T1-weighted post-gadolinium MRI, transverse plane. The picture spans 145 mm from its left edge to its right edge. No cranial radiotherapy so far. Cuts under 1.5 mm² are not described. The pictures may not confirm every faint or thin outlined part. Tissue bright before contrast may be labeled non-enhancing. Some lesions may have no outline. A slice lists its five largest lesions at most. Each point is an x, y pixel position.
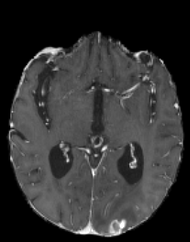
There is an enhancing lesion in the left parieto-occipital region, measuring 17 × 12 mm. Location in the picture: (115, 229).